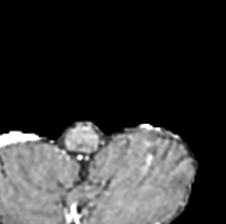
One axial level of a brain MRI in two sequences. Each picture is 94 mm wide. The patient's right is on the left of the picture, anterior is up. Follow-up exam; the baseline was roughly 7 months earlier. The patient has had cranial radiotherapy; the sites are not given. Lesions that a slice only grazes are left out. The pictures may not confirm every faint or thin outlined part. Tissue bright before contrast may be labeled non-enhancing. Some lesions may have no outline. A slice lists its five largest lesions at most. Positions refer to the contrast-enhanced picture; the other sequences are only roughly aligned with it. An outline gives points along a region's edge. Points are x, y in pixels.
Contrast-enhanced T1-weighted image.
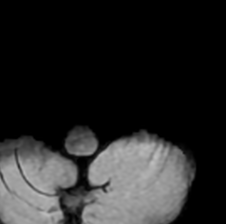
T2 FLAIR image.
An enhancing lesion in the left cerebellar hemisphere measures 9 × 3 mm. Bright T2/FLAIR signal (edema or treatment change) of 13 × 4 mm is outlined beside it. Location in the picture: outline (148, 154) (152, 156) (151, 165) (148, 169) (147, 173) (143, 174) (141, 168) (147, 163).